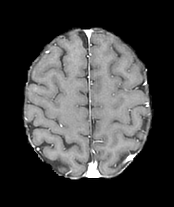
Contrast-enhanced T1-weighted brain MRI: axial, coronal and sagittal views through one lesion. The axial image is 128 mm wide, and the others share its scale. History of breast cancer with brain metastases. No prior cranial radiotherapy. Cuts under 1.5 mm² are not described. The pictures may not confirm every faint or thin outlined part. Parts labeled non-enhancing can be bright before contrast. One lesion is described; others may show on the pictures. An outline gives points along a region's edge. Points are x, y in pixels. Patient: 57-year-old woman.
Axial: 6 × 4 mm, faint, (81, 129).
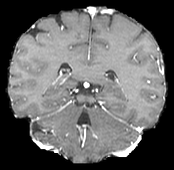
Coronal: 7 × 6 mm in three parts, faint, parts at outline 75,33 77,33 78,35 76,35 and outline 78,30 80,32 78,32 and outline 83,30 83,38 81,38 81,31.
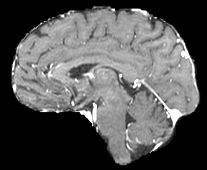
Sagittal: 6 × 4 mm, faint, outline 127,30 130,30 131,32 130,32 128,34 129,36 128,38 126,36 126,31.
Findings: The images show an enhancing lesion in the right frontoparietal region. Overall size: 6 × 4 mm axially, 6 mm craniocaudally; volume 0.04 mL.